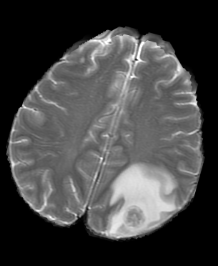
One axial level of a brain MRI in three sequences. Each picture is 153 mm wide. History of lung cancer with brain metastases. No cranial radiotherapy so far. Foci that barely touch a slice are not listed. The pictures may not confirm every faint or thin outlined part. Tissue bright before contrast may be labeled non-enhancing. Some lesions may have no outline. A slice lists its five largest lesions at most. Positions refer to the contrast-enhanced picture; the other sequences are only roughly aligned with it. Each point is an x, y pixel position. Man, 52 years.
T2-weighted image.
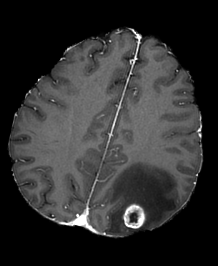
T1-weighted post-gadolinium image.
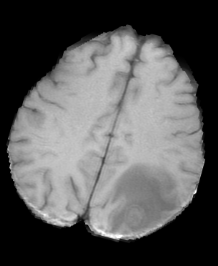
Pre-contrast T1-weighted image.
In the left parieto-occipital region there is an enhancing lesion, 18 × 17 mm. A non-enhancing core lies within it. T2/FLAIR-bright signal around it, in keeping with edema, spans 62 × 47 mm. Position: (134, 217).